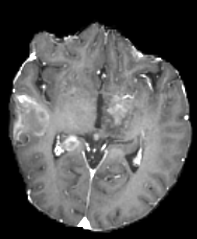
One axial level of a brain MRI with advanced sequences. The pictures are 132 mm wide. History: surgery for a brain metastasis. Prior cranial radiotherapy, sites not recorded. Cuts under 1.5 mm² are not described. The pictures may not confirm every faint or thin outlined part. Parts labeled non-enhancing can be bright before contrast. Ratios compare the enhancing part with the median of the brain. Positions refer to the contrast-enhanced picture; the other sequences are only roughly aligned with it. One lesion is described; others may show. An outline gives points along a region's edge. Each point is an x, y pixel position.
T1-weighted post-gadolinium image.
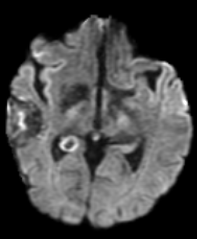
Diffusion-weighted image.
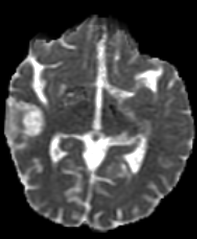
ADC map.
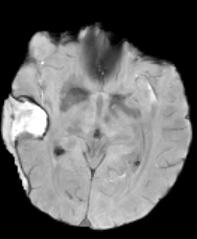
Susceptibility-weighted image.
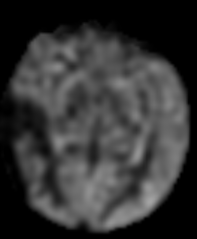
ASL perfusion image.
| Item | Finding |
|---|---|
| Lesion | enhancing lesion in the right cerebral hemisphere, 15 × 10 mm, small non-enhancing parts; outline (68, 136) (76, 136) (81, 143) (73, 151) (60, 150) (61, 143) |
| ADC | ratio 1.0 |
| Susceptibility | no marked signal loss |
| Perfusion | ratio 1.1 |